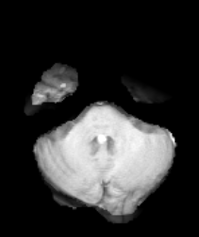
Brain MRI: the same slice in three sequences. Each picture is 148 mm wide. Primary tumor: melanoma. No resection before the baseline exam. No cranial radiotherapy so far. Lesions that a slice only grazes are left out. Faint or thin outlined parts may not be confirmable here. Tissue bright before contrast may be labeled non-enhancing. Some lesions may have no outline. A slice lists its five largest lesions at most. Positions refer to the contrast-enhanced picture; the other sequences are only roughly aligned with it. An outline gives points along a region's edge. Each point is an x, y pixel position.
Unenhanced T1-weighted image.
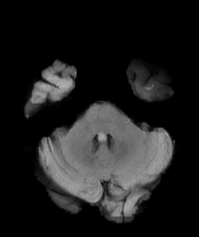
FLAIR image.
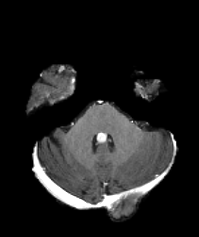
Post-contrast T1-weighted image.
Near the midline there is a metastasis, 9 × 9 mm. No surrounding edema is seen on this slice. Location in the picture: outline 99,132 104,132 108,136 104,144 99,144 97,141 97,135.